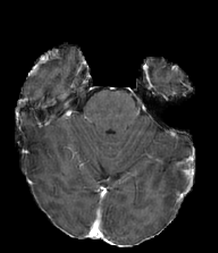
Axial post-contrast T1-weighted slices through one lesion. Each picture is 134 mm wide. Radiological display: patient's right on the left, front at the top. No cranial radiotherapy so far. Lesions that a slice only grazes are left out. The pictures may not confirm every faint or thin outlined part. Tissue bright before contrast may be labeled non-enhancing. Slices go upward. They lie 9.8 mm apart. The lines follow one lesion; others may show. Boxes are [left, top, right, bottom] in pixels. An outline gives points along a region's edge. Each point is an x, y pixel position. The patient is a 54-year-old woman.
Slice 1: the lesion has no outline here.
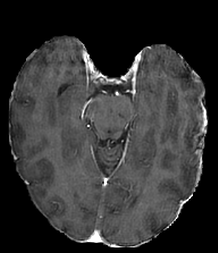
Slice 2: 100 mm from end to end in five parts, largest parts at (139, 244) and outline 186,201 186,203 185,203 182,207 181,209 181,212 178,216 178,218 174,222 174,223 169,227 169,228 165,229 168,226 173,220 175,215 178,211 178,209 180,205 and outline 201,102 203,103 203,108 204,109 205,108 207,111 208,124 207,125 207,133 203,137 204,145 203,146 203,155 202,156 202,166 201,167 202,174 198,185 195,187 197,178 197,176 195,174 195,169 197,165 197,162 201,156 201,143 202,142 202,141 200,139 201,122 202,122 201,121 201,109 202,108.
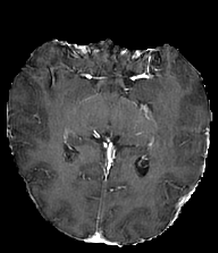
Slice 3: 108 mm from end to end in four parts, largest parts at box [139, 241, 144, 243] and outline 196,183 198,184 195,189 195,192 193,193 190,199 187,201 181,208 181,212 178,216 178,218 174,222 174,223 161,235 159,235 157,237 154,237 159,234 166,227 166,226 172,221 175,215 175,213 178,209 180,201 192,190 and outline 210,128 210,132 209,133 209,134 210,135 209,138 210,144 208,149 208,154 205,160 205,170 204,171 203,176 201,175 201,172 203,167 203,158 204,157 204,153 206,149 206,133.
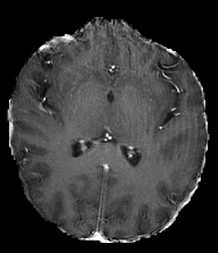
Slice 4: 108 mm from end to end in 12 parts, largest parts at outline 183,202 186,202 186,206 180,211 178,214 178,216 175,219 175,221 168,228 164,229 160,233 160,230 163,228 163,226 164,226 169,221 170,218 172,216 172,214 174,212 178,204 and outline 196,184 198,185 198,188 197,190 195,191 193,196 191,198 190,202 187,203 186,198 195,187 195,185 and box [201, 153, 205, 172].
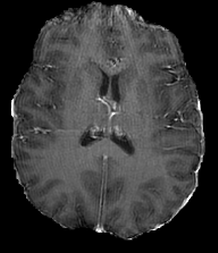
Slice 5: 96 mm from end to end in seven parts, largest parts at outline 194,189 195,192 186,203 186,206 181,209 178,214 173,217 184,202 184,199 189,195 and outline 201,155 203,155 203,161 201,163 201,168 198,171 198,185 195,187 195,170 201,160 and outline 196,99 199,99 200,101 200,103 201,104 201,111 203,113 203,131 204,132 204,139 205,140 205,144 204,145 205,146 205,152 202,152 202,147 201,146 201,143 203,142 203,136 201,135 201,117 197,109 197,102.
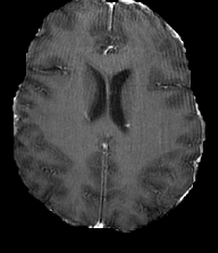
Slice 6: 65 mm from end to end in five parts, largest parts at (182, 198) and outline 202,132 205,133 205,141 203,142 203,153 202,154 201,161 198,164 197,174 195,176 195,182 193,182 194,179 193,178 192,172 194,170 194,169 192,166 192,162 198,157 200,152 200,144 202,141 202,136 201,133 and outline 199,109 201,111 201,115 205,123 205,130 202,128 201,129 202,127 201,126 201,118 197,116 197,110.
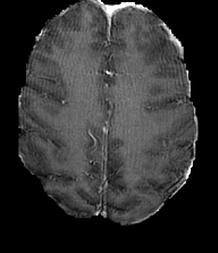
Slice 7: 81 mm from end to end in six parts, largest parts at outline 161,203 163,203 163,206 161,209 147,220 144,220 139,224 133,224 132,222 138,221 144,218 148,214 153,212 159,207 161,205 and (187, 173) and box [194, 116, 198, 125].
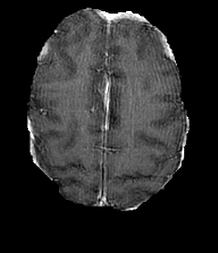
Slice 8: 34 mm from end to end in two parts, parts at (180, 164) and outline 185,117 188,117 190,120 190,130 186,135 186,144 184,147 184,160 182,163 180,162 181,157 180,153 183,147 182,140 184,138 184,133 186,131 186,127 187,126 187,123.
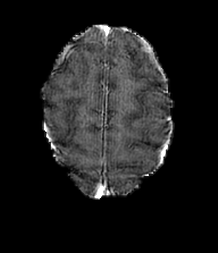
Slice 9: 35 mm long and up to 4 mm thick, outline 172,125 173,132 171,134 170,141 168,145 168,149 166,151 166,155 163,158 163,162 161,166 159,167 158,169 157,169 153,173 153,174 150,174 147,176 147,174 148,174 152,170 152,169 154,169 158,163 160,162 160,157 159,156 159,153 161,151 167,139 167,135 169,133.
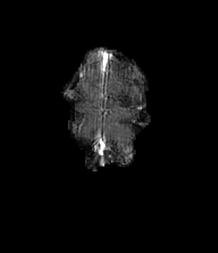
Slice 10: the lesion has no outline here.
The images show a plaque-like enhancing deposit over the left cerebral hemisphere. It extends over 108 mm in the axial plane and 78 mm in height; volume 8.9 mL.